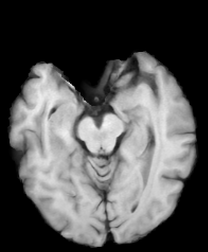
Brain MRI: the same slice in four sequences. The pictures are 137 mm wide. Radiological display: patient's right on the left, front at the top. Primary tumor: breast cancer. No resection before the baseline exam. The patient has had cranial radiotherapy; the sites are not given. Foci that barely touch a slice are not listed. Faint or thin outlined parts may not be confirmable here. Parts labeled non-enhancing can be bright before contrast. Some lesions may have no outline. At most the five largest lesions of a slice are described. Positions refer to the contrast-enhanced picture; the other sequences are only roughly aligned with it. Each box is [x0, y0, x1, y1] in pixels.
Unenhanced T1-weighted image.
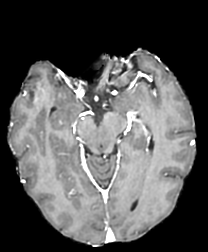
Post-contrast T1-weighted image.
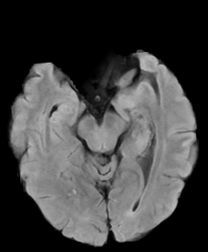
T2 FLAIR image.
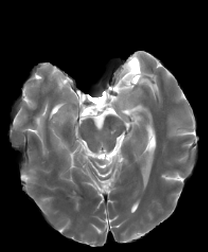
T2-weighted image.
In the right temporo-occipital region there is a poorly enhancing lesion, 7 × 5 mm. Position: box [68, 188, 76, 198].